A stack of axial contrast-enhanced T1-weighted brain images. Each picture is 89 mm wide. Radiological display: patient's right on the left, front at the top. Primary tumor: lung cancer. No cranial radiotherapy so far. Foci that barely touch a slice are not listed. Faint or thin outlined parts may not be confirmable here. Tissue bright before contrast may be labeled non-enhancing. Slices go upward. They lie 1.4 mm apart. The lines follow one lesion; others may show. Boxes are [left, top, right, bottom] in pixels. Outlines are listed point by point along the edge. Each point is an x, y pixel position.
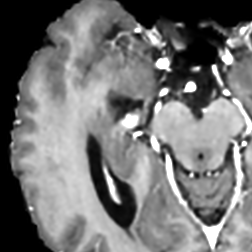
Slice 1: the lesion has no outline here.
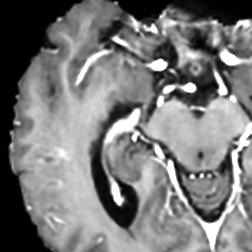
Slice 2: 14 × 11 mm in three parts, parts at box [39, 160, 45, 164] and box [55, 148, 69, 160] and box [59, 180, 63, 187].
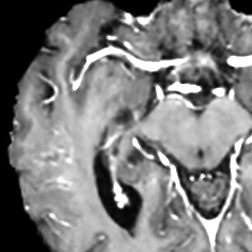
Slice 3: 22 × 15 mm in eight parts, largest parts at box [53, 126, 71, 140] and box [54, 176, 72, 185] and box [65, 148, 74, 164].
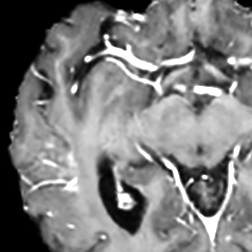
Slice 4: 24 × 13 mm in seven parts, largest parts at outline 57,127 71,136 73,139 73,145 72,146 68,144 64,137 58,132 and box [59, 152, 79, 177] and box [69, 185, 79, 193].
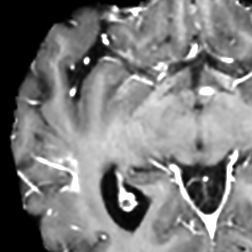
Slice 5: 21 × 9 mm in three parts, parts at box [45, 144, 53, 149] and box [54, 152, 79, 175] and box [69, 183, 81, 193].
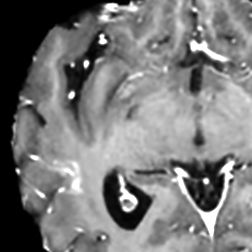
Slice 6: 15 × 9 mm in two parts, parts at box [49, 160, 68, 175] and box [69, 160, 82, 193].
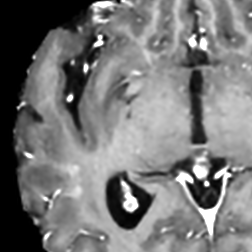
Slice 7: 13 × 7 mm in two parts, parts at box [61, 163, 79, 177] and box [66, 187, 83, 199].
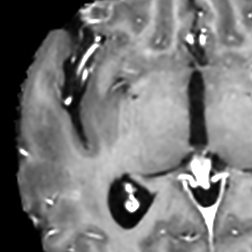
Slice 8: 4 mm, box [70, 189, 81, 201].
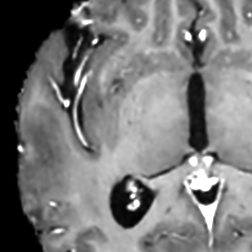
Slice 9: 5 × 4 mm, faint, box [67, 193, 81, 205].
{"lesion": "enhancing mass in the right temporal lobe", "size": "24 × 13 mm axial, 10 mm high, 0.45 mL"}